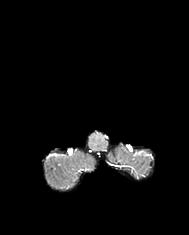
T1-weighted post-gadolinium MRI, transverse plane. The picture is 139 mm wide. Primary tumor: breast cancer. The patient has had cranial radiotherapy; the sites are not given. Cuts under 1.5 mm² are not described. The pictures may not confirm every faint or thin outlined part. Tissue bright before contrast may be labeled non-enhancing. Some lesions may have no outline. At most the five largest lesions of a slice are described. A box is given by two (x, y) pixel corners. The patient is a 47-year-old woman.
Findings: Two metastases lie at this level. A metastasis in the right cerebellar hemisphere measures 7 × 2 mm in two parts. In the picture: parts at box (54, 168)-(56, 170) and box (58, 163)-(61, 166). There is a metastatic lesion in the left cerebellar hemisphere, measuring 2 mm. Location in the picture: box (146, 173)-(148, 175).
Impression: Multiple brain metastases.